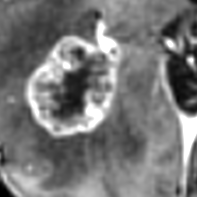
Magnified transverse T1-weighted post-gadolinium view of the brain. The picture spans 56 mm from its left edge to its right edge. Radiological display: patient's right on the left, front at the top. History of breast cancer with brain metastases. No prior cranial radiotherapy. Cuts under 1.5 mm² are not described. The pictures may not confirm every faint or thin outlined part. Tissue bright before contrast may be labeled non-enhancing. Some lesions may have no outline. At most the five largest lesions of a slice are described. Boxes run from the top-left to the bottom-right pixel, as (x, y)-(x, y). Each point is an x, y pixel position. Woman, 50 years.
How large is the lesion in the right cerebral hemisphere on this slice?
About 30 × 28 mm.
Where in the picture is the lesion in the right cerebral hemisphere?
Box (24, 36)-(120, 137).